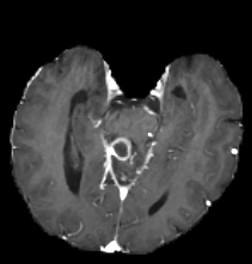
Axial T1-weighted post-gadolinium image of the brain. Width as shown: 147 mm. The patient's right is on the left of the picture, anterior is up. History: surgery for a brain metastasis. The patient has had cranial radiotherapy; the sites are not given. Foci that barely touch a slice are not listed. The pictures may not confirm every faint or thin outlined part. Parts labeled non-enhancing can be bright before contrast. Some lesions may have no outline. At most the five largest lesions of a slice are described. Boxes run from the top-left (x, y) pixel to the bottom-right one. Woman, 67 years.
Findings: An enhancing metastasis, 16 × 14 mm, lies in the right posterior fossa. A rim of enhancement surrounds a non-enhancing core. In the picture: box (109, 136) to (132, 162).
Impression: Enhancing lesion in the right posterior fossa.